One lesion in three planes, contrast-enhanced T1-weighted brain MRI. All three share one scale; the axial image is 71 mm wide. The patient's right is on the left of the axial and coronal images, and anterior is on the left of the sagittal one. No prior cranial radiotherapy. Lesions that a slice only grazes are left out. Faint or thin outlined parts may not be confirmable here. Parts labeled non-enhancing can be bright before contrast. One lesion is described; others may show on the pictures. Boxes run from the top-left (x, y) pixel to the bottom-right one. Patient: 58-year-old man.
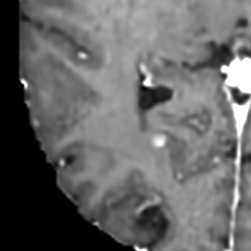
Axial: 5 × 5 mm, box (151, 133) to (166, 149).
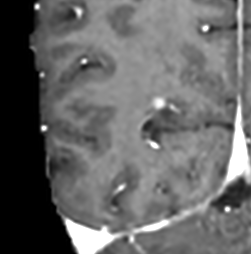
Coronal: 5 mm, box (151, 96) to (166, 111).
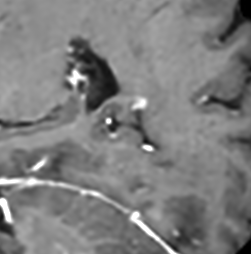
Sagittal: 6 × 5 mm, box (131, 96) to (149, 111).
The images show an enhancing nodule in the right parietal lobe. It measures 5 × 5 mm in the axial plane and 4 mm in total height, with a volume of 0.05 mL.